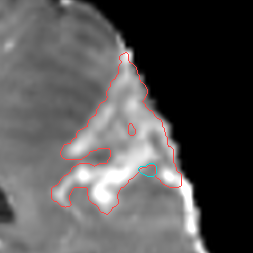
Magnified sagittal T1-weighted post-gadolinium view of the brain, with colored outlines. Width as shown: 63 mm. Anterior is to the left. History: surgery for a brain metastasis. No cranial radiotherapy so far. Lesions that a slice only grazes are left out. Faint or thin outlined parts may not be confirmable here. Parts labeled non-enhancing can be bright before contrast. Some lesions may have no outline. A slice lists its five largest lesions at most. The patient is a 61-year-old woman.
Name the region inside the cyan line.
A resection cavity of 4 mm lies in the right parieto-occipital region.
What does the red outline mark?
Enhancement along the surgical cavity in the right parieto-occipital region measures 42 × 31 mm.